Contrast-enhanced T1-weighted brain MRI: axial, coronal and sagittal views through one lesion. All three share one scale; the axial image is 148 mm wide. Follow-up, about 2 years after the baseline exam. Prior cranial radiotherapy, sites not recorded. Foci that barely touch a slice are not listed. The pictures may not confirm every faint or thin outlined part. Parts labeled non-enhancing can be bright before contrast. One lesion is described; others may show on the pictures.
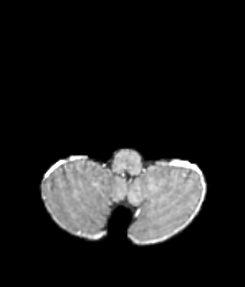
Axial: 59 mm from end to end in two parts.
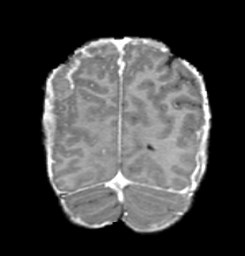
Coronal: 42 mm long and up to 5 mm thick.
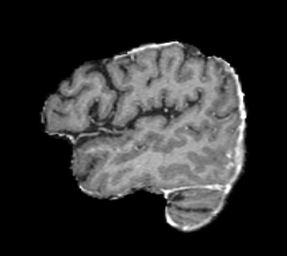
Sagittal: 33 mm long and up to 5 mm thick.
The images show a plaque-like enhancing deposit over the left cerebellar hemisphere. It extends over 59 mm in the axial plane and 28 mm in height; volume 3.3 mL.